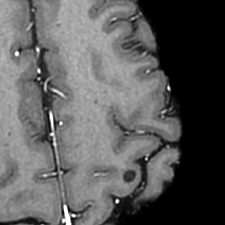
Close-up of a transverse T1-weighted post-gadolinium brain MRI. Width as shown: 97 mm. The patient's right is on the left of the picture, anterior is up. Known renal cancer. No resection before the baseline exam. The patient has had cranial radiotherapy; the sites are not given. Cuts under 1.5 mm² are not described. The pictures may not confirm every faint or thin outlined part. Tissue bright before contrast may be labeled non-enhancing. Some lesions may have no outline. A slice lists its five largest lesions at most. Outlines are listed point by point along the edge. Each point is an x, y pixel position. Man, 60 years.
A resection cavity of 7 × 5 mm lies in the left frontoparietal region. Position: outline (131, 169) (136, 173) (135, 179) (131, 182) (123, 181) (123, 174).